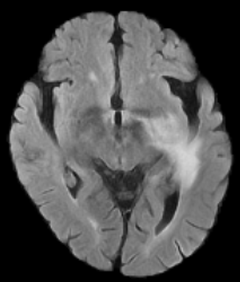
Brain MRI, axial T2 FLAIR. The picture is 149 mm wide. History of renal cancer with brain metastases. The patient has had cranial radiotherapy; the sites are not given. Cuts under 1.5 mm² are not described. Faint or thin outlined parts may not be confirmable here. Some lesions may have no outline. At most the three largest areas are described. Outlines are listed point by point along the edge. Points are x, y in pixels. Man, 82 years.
- Edema of 52 × 28 mm is seen at this level, with no outlined lesion in it. Extent of the bright signal: outline 167,114 176,116 191,140 195,138 202,140 199,173 189,190 183,190 174,179 175,165 166,154 151,145 143,124 143,120 161,116 165,118.